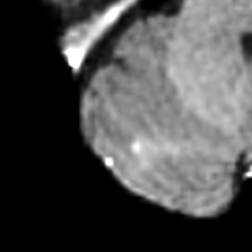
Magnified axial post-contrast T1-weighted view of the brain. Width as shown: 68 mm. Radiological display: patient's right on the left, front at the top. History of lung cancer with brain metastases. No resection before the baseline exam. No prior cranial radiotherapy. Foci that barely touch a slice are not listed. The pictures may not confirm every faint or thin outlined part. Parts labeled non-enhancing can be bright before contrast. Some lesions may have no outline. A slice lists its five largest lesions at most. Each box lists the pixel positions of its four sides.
A metastasis, 4 mm, lies in the right cerebellar hemisphere. Location in the picture: box left=131, top=141, right=142, bottom=155.